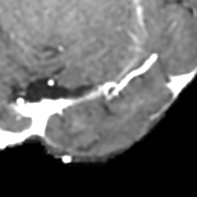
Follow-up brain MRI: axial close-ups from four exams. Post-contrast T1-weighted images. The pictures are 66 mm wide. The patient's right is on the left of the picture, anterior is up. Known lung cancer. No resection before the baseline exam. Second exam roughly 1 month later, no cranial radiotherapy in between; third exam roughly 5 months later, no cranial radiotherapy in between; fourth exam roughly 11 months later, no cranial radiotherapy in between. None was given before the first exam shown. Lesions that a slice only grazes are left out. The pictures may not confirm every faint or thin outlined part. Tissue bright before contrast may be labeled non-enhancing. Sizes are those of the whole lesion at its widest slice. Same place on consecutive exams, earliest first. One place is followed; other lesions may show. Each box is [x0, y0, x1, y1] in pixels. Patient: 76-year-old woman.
First exam: no lesion outlined at this place.
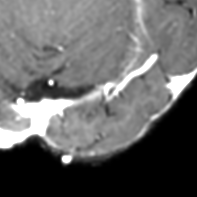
Second exam: no lesion outlined at this place.
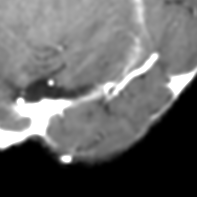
Third exam: no lesion outlined at this place.
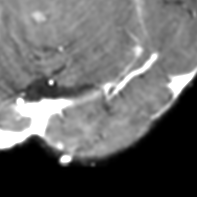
Fourth exam: 4 mm, 0.02 mL, box [58, 141, 66, 152].
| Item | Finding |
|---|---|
| Lesion | metastasis near the midline |
| Second exam | has no outline yet |
| Third exam | has no outline yet |
| Fourth exam | has newly appeared (4 mm) |